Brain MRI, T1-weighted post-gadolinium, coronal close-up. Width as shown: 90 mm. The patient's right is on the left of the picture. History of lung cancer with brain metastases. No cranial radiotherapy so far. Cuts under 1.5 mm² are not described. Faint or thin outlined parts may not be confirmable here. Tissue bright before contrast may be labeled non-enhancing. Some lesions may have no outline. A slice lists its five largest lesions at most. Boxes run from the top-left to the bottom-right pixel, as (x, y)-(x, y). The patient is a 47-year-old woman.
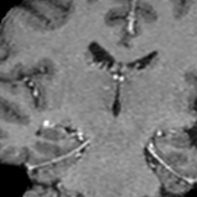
There is a surgical cavity in the left temporal lobe, 14 × 5 mm on this slice. Position: box (187, 119)-(196, 150). An enhancing nodule, 7 × 4 mm, lies in the right cerebral hemisphere. It is ring-enhancing. In the picture: box (41, 112)-(49, 127).